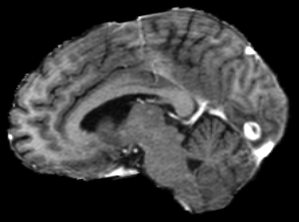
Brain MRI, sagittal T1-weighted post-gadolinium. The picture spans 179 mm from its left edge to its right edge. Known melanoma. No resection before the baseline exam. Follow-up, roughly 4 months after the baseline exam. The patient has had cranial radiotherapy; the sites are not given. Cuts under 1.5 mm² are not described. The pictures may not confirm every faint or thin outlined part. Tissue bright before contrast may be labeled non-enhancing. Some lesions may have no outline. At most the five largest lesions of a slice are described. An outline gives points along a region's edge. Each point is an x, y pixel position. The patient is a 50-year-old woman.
Findings: A metastatic lesion near the tentorium on the right measures 13 × 11 mm. It is partly non-enhancing. Position: outline 252,120 261,127 261,137 253,141 243,134 243,124.
Impression: Metastatic lesion near the tentorium on the right.